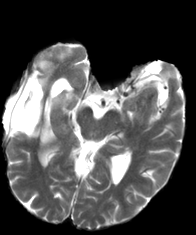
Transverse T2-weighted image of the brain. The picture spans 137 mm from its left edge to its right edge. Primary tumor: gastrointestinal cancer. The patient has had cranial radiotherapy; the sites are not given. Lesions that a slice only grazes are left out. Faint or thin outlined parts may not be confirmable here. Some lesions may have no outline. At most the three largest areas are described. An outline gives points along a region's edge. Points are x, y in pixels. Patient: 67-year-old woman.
Bright signal of 26 × 12 mm borders the surgical cavity in the right temporal lobe. Extent of the bright signal: outline (48, 60) (55, 60) (59, 64) (59, 74) (55, 79) (57, 82) (52, 87) (50, 96) (48, 96) (48, 93) (43, 84) (43, 78) (48, 74) (45, 71) (44, 62). A further patch of bright signal, 12 × 6 mm, borders the same cavity. Extent of the bright signal: outline (21, 129) (29, 129) (29, 130) (33, 133) (36, 133) (36, 138) (35, 139) (29, 139) (23, 133) (20, 133).